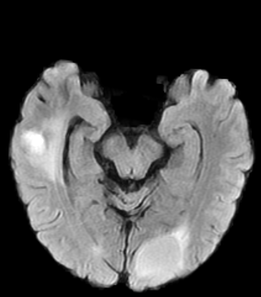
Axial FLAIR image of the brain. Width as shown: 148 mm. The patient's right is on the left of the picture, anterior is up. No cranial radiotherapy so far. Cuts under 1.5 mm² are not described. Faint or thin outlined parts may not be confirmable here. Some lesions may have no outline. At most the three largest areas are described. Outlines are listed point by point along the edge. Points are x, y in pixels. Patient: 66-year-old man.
- Bright signal of 38 × 24 mm, in keeping with edema, lies around a 9 × 8 mm lesion in the right temporal lobe. Extent of the bright signal: outline 58,115 64,116 64,140 61,174 54,182 31,164 21,136 24,131 37,128 44,120, leaving out outline 37,133 43,136 44,144 39,148 34,148 33,143 31,142 31,137.
- Bright signal of 34 × 15 mm, in keeping with edema, borders a 29 × 26 mm lesion in the left cerebral hemisphere. Extent of the bright signal: outline 184,222 188,224 188,228 190,231 190,242 188,246 186,268 181,274 176,274 174,278 169,279 169,274 174,274 179,270 183,258 183,249 179,239 176,236 171,235 169,231 171,231 173,228 178,227.
- A further patch of bright signal, 20 × 9 mm, borders the same lesion. Extent of the bright signal: outline 136,262 138,266 145,275 159,279 166,278 166,281 162,284 150,285 138,280 134,272.